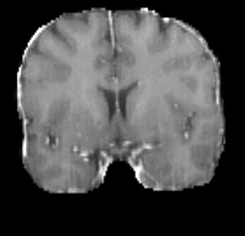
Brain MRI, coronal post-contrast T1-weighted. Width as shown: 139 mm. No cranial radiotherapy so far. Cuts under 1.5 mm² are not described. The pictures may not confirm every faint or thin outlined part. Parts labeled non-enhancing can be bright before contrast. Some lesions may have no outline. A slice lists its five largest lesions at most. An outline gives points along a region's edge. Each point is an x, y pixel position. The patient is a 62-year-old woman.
Over the right cerebral hemisphere there is a thin, surface-based enhancing metastasis, 85 mm long and up to 4 mm thick. Location in the picture: (42, 30). Over the left frontal region there is a sheet-like enhancing lesion, 33 mm long and up to 4 mm thick. It barely stands out from the surrounding brain here. In the picture: outline 174,21 181,21 183,23 186,23 193,31 195,31 196,33 201,33 206,40 207,46 214,54 214,61 214,60 205,53 205,47 202,45 201,42 198,41 196,38 191,38 188,33 179,28 179,25.